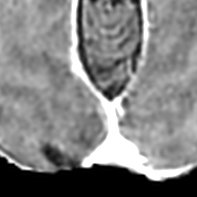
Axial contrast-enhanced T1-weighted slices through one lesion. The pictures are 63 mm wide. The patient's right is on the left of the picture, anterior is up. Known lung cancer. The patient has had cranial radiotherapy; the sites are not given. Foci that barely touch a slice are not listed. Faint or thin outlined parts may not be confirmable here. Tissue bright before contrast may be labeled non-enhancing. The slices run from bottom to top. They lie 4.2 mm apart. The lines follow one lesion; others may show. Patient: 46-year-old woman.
Slice 1: the lesion has no outline here.
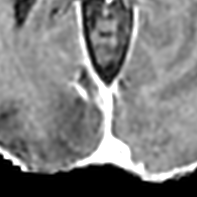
Slice 2: 8 × 3 mm in two parts.
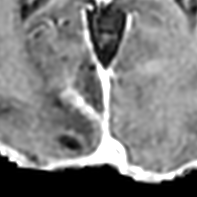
Slice 3: 16 mm long and up to 5 mm thick.
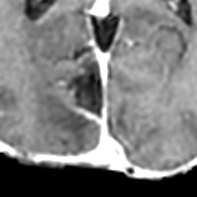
Slice 4: 10 mm long and up to 3 mm thick.
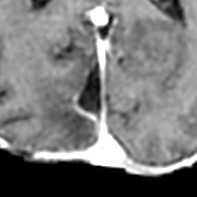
Slice 5: 10 × 5 mm.
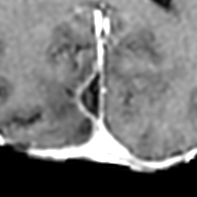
Slice 6: 11 mm long and up to 3 mm thick.
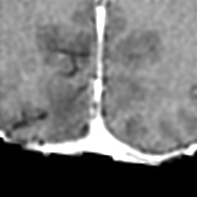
Slice 7: the lesion has no outline here.
The images show enhancing tissue at the cavity margin in the right parieto-occipital region. It extends over 16 mm in the axial plane and 21 mm in height; volume 0.65 mL.